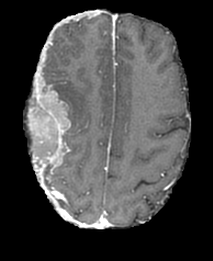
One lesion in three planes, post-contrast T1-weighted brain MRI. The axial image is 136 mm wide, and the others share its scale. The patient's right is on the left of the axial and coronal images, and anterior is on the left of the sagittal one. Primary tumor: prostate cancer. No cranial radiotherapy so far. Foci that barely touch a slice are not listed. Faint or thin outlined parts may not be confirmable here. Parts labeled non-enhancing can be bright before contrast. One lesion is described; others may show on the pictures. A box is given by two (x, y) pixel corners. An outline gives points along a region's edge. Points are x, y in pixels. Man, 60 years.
Axial: 140 mm from end to end in two parts, parts at outline (95, 10) (102, 12) (92, 19) (71, 20) (54, 32) (42, 76) (68, 104) (71, 122) (63, 148) (70, 150) (63, 157) (62, 165) (44, 171) (44, 182) (59, 204) (74, 219) (87, 226) (79, 228) (77, 223) (67, 222) (57, 214) (37, 182) (27, 115) (39, 55) (50, 31) (67, 16) and box (55, 169)-(60, 173).
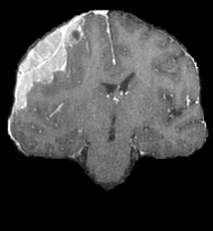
Coronal: 92 mm long and up to 23 mm thick, outline (82, 13) (87, 13) (84, 16) (86, 21) (81, 28) (83, 37) (77, 43) (69, 44) (69, 58) (66, 70) (56, 74) (54, 81) (48, 85) (36, 81) (33, 83) (33, 87) (26, 95) (27, 105) (25, 109) (13, 113) (9, 135) (8, 118) (11, 116) (13, 103) (15, 101) (16, 74) (20, 71) (20, 64) (25, 60) (31, 49) (55, 30) (57, 26) (60, 27) (62, 24) (72, 21) (74, 17).
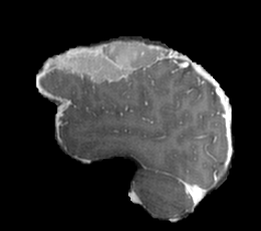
Sagittal: 135 mm from end to end in two parts, parts at outline (114, 40) (138, 40) (173, 48) (202, 65) (232, 105) (232, 157) (228, 157) (223, 116) (225, 108) (216, 88) (182, 59) (163, 59) (164, 65) (152, 72) (129, 76) (120, 82) (96, 83) (87, 75) (82, 78) (55, 68) (38, 82) (44, 92) (71, 101) (57, 118) (57, 107) (62, 104) (41, 95) (36, 87) (36, 75) (43, 70) (43, 63) (48, 57) (68, 53) (69, 48) (100, 46) and box (55, 120)-(60, 124).
- There is a plaque-like enhancing deposit over the right frontoparietal region.
- It extends over 140 mm in the axial plane and 97 mm in height; volume 68 mL.
- The part labeled non-enhancing makes up 22% of its volume.